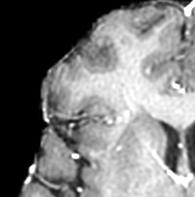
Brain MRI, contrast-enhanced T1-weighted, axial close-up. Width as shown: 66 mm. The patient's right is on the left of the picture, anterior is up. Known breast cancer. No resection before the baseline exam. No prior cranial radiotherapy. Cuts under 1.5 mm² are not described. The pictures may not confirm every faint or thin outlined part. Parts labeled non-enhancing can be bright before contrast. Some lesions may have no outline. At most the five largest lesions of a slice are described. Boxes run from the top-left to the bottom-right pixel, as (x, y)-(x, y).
Findings: There is an enhancing lesion in the right fronto-insular region, measuring 3 mm. Position: box (90, 150)-(97, 158).
Impression: Metastasis in the right fronto-insular region.